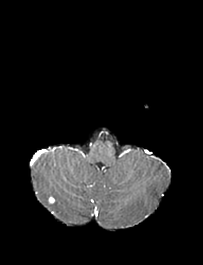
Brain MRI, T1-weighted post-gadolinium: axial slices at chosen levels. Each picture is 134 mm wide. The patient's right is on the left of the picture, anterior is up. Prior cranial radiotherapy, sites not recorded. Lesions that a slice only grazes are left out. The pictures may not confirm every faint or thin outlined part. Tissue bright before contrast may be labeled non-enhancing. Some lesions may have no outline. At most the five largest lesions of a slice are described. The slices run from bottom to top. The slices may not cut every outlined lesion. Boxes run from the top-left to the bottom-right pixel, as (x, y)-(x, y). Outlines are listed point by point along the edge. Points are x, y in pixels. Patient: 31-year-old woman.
Slice 1: Metastasis in the right cerebellar hemisphere, 6 × 6 mm, box (48, 196)-(56, 205).
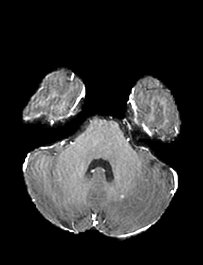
Slice 2: Enhancing lesion in the left cerebellar hemisphere, 3 mm, box (120, 194)-(125, 198).
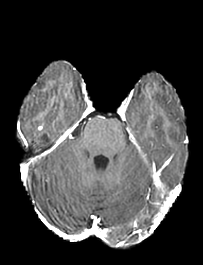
Slice 3: Metastasis in the right temporal lobe, 4 mm, box (37, 125)-(43, 131).
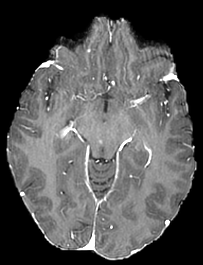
Slice 4: Enhancing metastasis in the right frontal lobe, 3 mm, box (87, 48)-(91, 52); metastasis near the midline, 4 mm, box (99, 140)-(103, 144).
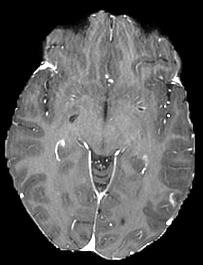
Slice 5: Lesion in the right cerebral hemisphere, 3 mm, box (56, 193)-(60, 196); enhancing lesion in the left temporal lobe, 10 × 6 mm, box (168, 193)-(177, 207).
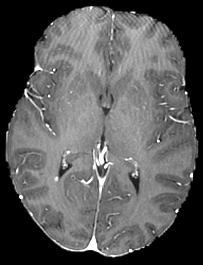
Slice 6: Enhancing metastasis in the right cerebral hemisphere, 4 mm, box (54, 176)-(59, 181).
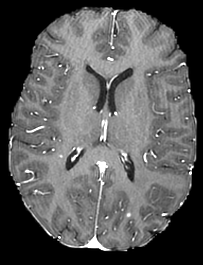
Slice 7: Enhancing lesion in the right cerebral hemisphere, 3 mm, box (59, 154)-(63, 158); enhancing nodule in the left parieto-occipital region, 4 mm, box (126, 213)-(131, 217).
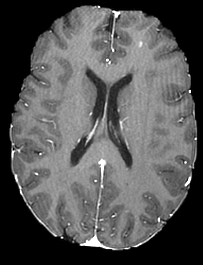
Slice 8: Enhancing metastasis in the left frontal lobe, 6 × 4 mm, box (138, 41)-(143, 49).
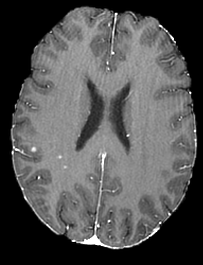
Slice 9: Enhancing metastasis in the right parietal lobe, 5 mm, box (31, 146)-(37, 153); enhancing nodule in the right parietal lobe, 4 mm, box (57, 156)-(62, 160); lesion in the right parietal lobe, 3 mm, box (63, 165)-(68, 169).
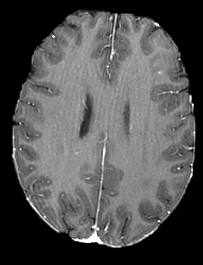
Slice 10: Poorly enhancing lesion in the right cerebral hemisphere, 4 mm, box (74, 151)-(78, 156); enhancing metastasis in the left frontal lobe, 3 mm, box (158, 71)-(162, 74).
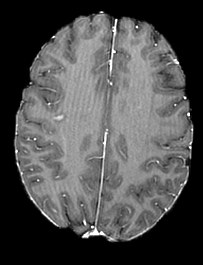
Slice 11: Metastasis in the right frontal lobe, 8 × 4 mm, box (52, 114)-(64, 121).
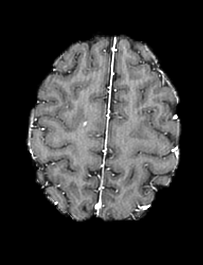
Slice 12: Enhancing lesion in the right frontal lobe, 5 mm, box (83, 121)-(88, 128).
- Outlined metastases on these slices: 18.
- The largest by volume lies in the left temporal lobe and measures 10 × 6 mm.